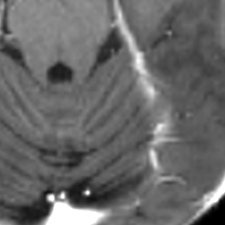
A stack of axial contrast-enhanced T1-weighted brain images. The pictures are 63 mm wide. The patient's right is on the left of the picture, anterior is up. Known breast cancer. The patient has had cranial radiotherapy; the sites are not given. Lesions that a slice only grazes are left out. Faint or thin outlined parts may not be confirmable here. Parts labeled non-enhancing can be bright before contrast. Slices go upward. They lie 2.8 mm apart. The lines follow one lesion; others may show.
Slice 1: the lesion has no outline here.
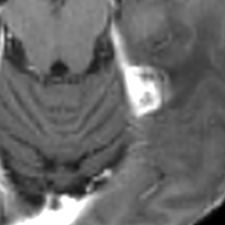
Slice 2: 16 × 14 mm.
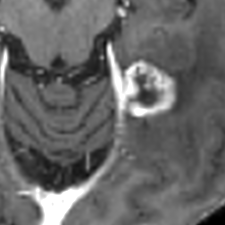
Slice 3: 18 × 17 mm, with a non-enhancing core.
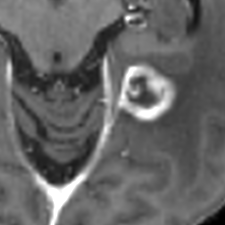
Slice 4: 18 × 17 mm, with a non-enhancing core.
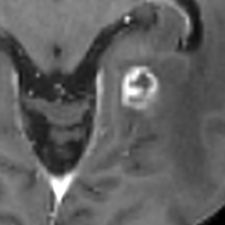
Slice 5: 13 × 12 mm, with a non-enhancing core.
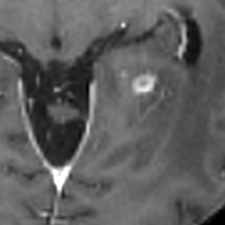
Slice 6: 8 × 7 mm.
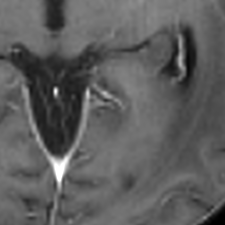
Slice 7: the lesion has no outline here.
There is a metastatic lesion near the tentorium on the left. Overall size: 18 × 17 mm axially, 15 mm craniocaudally; volume 1.9 mL. The non-enhancing core makes up 19% of its volume.